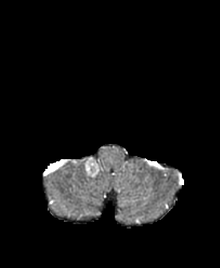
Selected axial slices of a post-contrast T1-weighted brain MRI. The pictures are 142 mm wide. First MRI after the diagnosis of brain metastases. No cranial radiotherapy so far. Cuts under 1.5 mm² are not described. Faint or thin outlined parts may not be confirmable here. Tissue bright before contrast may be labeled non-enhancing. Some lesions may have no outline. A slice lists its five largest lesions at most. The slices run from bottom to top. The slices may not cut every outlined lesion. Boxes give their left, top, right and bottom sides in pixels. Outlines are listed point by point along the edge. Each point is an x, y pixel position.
Slice 1: Enhancing metastasis in the right cerebellar hemisphere, 14 × 10 mm, outline (92, 156) (100, 168) (98, 175) (94, 177) (89, 176) (85, 170) (85, 162).
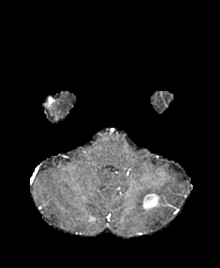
Slice 2: Metastasis in the right cerebellar hemisphere, 5 × 4 mm, outline (91, 216) (95, 217) (95, 222) (93, 223) (88, 222); metastatic lesion in the left cerebellar hemisphere, 12 × 10 mm, outline (147, 194) (156, 194) (159, 197) (159, 205) (156, 208) (152, 209) (143, 208) (143, 200).
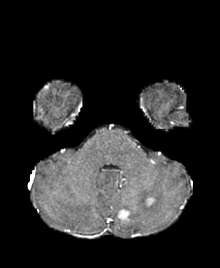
Slice 3: Enhancing lesion in the left medial cerebellum, 9 × 9 mm, outline (120, 209) (130, 210) (130, 215) (127, 221) (121, 221) (118, 218) (118, 213); metastasis in the left cerebellar hemisphere, 7 × 6 mm, outline (148, 196) (156, 198) (151, 207) (144, 204).
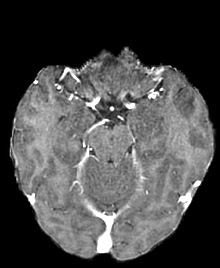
Slice 4: No metastasis recorded here.
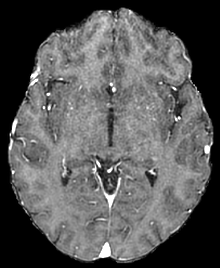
Slice 5: No metastasis is outlined at this level.
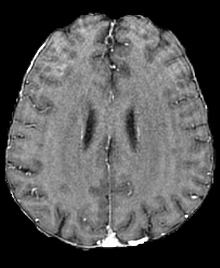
Slice 6: Enhancing tissue at the cavity margin in the right frontal lobe, 10 × 8 mm, outline (64, 64) (66, 65) (65, 74) (63, 76) (55, 76) (53, 74) (54, 68).
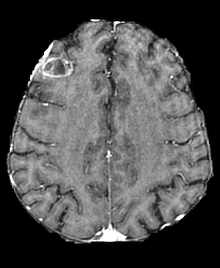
Slice 7: Enhancing tissue at the cavity margin in the right frontal lobe, 22 mm long and up to 6 mm thick, outline (53, 55) (73, 61) (74, 70) (70, 76) (48, 78) (41, 74) (41, 63), except outline (59, 60) (63, 62) (66, 68) (66, 72) (63, 75) (55, 75) (52, 68) (51, 71) (46, 70) (46, 65) (48, 63) (52, 63); surgical cavity in the right frontal lobe, 14 × 10 mm; outline (57, 60) (61, 60) (66, 68) (64, 75) (54, 75) (52, 68) (51, 71) (45, 70) (47, 63) (52, 63).
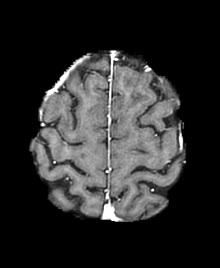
Slice 8: No metastasis is outlined at this level.
Findings: Number of metastases: four; total tumor volume 1.8 mL. The largest by volume lies in the right cerebellar hemisphere and measures 14 × 10 mm. Surgical cavity in the right frontal lobe, 17 × 10 mm, with 1.9 mL of enhancing tissue at its margin.
Impression: Multiple brain metastases.